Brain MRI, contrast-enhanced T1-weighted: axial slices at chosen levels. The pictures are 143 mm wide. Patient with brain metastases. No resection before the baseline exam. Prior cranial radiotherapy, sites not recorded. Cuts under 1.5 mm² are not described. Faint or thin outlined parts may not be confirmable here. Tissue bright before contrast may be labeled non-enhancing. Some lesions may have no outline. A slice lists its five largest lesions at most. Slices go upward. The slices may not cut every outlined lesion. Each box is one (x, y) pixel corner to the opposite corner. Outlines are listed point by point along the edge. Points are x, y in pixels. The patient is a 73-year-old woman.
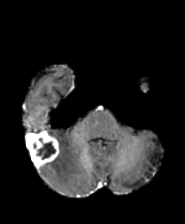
Slice 1: Ring-enhancing metastasis near the tentorium on the right, 28 × 24 mm, (44, 148).
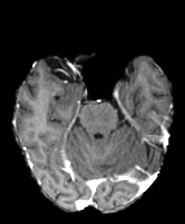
Slice 2: No metastasis recorded here.
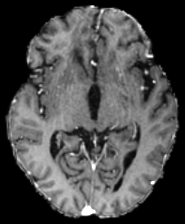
Slice 3: No metastasis recorded here.
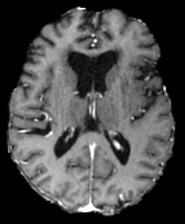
Slice 4: Enhancing lesion in the left parieto-occipital region, 7 × 4 mm, (121, 194).
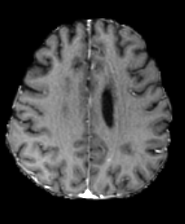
Slice 5: Enhancing nodule in the left parietal lobe, 4 mm, (109, 159).
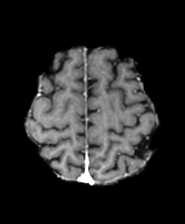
Slice 6: No metastasis recorded here.
Three metastases are outlined on this exam, with a total volume of 7.9 mL. The largest by volume, 28 × 24 mm, is near the tentorium on the right.